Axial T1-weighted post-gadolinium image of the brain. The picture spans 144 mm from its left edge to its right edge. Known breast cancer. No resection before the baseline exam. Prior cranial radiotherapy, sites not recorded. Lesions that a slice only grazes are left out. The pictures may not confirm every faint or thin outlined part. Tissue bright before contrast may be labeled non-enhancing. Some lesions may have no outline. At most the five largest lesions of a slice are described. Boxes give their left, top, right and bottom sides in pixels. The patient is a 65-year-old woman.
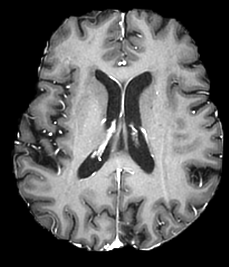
- A metastasis, 4 mm, lies in the left parieto-occipital region. In the picture: box left=130, top=239, right=136, bottom=245.